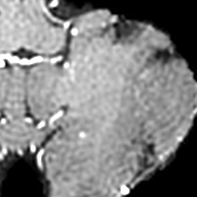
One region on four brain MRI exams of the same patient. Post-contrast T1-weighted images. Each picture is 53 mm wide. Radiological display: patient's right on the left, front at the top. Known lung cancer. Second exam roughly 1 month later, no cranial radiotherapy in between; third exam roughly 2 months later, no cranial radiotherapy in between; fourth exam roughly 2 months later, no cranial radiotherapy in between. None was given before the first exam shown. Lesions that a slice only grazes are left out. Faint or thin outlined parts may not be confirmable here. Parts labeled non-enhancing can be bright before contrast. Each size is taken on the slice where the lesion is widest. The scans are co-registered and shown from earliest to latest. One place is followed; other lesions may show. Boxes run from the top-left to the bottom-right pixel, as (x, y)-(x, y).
First exam: 3 mm, 0.008 mL, box (77, 131)-(87, 139).
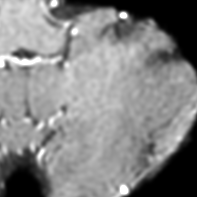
Second exam: no lesion outlined at this place.
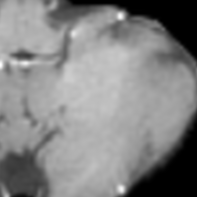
Third exam: no lesion outlined at this place.
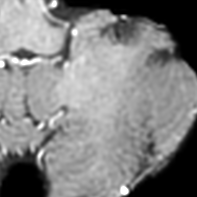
Fourth exam: no lesion outlined at this place.
The images follow a lesion in the left cerebellar hemisphere. On the second exam, it is no longer outlined (previously 3 mm). On the third exam, it still has no outline. On the fourth exam, it still has no outline.